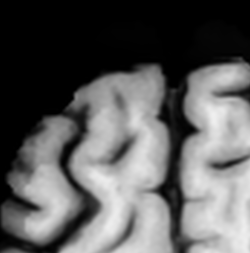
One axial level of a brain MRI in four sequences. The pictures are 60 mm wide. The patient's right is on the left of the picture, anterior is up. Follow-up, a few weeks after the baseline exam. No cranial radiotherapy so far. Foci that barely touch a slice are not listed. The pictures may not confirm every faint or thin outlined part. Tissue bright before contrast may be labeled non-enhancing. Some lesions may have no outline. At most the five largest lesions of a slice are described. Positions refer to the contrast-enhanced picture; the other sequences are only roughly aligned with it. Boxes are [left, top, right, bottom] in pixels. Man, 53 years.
Unenhanced T1-weighted image.
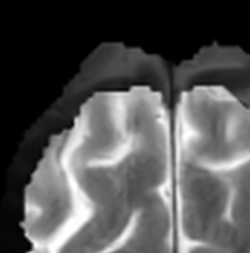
T2-weighted image.
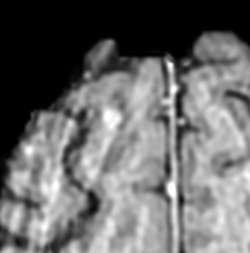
Contrast-enhanced T1-weighted image.
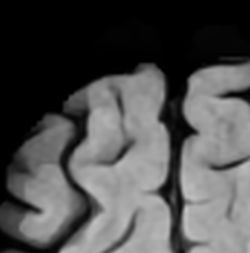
T2 FLAIR image.
An enhancing nodule, 4 mm, lies in the right frontal region. No surrounding edema is seen on this slice. In the picture: box [22, 144, 34, 159]. An enhancing lesion in the right frontal lobe measures 7 × 7 mm. In the picture: box [100, 103, 124, 130].